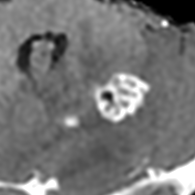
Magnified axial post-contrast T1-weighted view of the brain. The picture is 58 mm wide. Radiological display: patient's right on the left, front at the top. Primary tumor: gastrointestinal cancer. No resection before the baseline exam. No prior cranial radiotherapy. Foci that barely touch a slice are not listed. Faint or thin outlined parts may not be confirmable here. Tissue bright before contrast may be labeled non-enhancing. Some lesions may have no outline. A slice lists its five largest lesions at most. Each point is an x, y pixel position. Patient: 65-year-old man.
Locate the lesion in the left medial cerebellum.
(71, 121).
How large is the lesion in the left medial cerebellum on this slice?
About 6 × 5 mm.